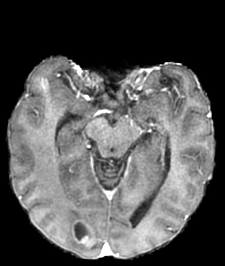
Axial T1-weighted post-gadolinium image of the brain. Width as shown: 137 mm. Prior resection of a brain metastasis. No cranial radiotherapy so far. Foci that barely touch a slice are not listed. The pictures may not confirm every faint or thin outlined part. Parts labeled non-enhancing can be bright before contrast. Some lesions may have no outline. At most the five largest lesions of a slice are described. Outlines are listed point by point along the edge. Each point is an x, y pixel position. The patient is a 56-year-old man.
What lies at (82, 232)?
A largely non-enhancing lesion near the tentorium on the right measures 20 × 14 mm. It is ring-enhancing.
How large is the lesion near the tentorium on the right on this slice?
About 20 × 14 mm.
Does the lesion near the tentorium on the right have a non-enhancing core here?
Yes, a non-enhancing core is outlined in it.